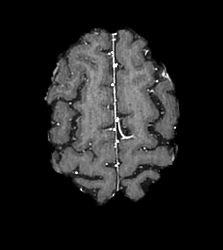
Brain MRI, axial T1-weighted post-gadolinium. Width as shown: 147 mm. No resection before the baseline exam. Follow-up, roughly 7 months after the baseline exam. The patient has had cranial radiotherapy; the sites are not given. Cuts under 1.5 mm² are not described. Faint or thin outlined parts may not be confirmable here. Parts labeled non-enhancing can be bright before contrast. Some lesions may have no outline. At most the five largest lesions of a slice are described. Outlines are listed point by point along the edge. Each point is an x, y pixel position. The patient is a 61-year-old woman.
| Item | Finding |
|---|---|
| Lesion 1 | enhancing lesion at the surface of the left frontal region, 9 × 5 mm; outline 165,66 166,72 169,74 169,79 162,77 162,71 |